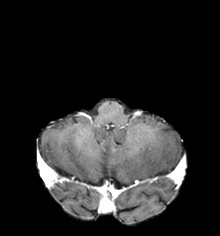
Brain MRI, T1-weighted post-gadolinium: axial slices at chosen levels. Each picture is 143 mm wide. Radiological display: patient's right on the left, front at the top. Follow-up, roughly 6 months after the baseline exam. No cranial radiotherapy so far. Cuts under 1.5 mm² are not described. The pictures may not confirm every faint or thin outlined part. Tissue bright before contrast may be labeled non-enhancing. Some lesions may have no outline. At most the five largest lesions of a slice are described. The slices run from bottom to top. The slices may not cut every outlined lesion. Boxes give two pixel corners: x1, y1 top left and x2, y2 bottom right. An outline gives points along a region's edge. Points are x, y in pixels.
Slice 1: No metastasis recorded here.
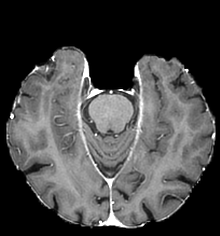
Slice 2: No lesion marked on this slice.
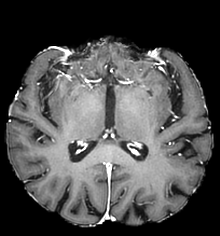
Slice 3: No lesion marked on this slice.
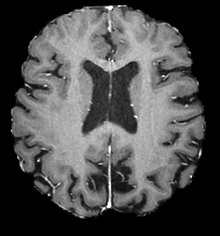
Slice 4: No lesion marked on this slice.
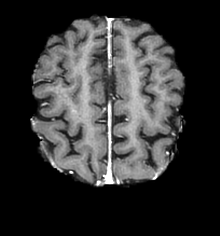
Slice 5: No metastasis recorded here.
Findings: The exam has no outlined metastasis.